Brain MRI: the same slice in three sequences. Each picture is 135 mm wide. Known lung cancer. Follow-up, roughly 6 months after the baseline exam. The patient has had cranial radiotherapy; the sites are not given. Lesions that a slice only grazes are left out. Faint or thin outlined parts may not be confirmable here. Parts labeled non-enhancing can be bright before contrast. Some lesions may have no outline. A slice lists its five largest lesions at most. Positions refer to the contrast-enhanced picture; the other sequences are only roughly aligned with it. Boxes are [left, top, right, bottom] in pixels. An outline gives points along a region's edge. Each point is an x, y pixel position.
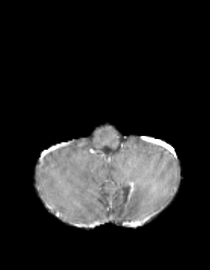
T1-weighted post-gadolinium image.
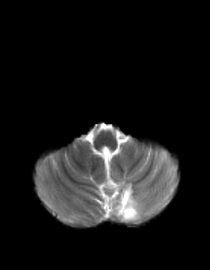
T2-weighted image.
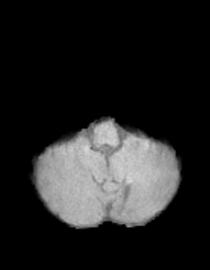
Unenhanced T1-weighted image.
{"cavity": "in the left cerebellar hemisphere, 20 × 5 mm; outline 126,185 131,186 131,191 127,197 126,208 124,209 124,212 120,215 119,213 120,206 124,200 123,188", "lesion 1": "enhancement along the surgical cavity in the left cerebellar hemisphere, 16 mm long and up to 3 mm thick, edema 10 × 6 mm beside it; box [126, 181, 134, 206]"}